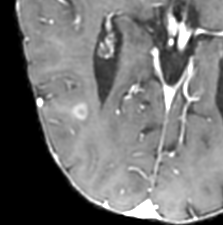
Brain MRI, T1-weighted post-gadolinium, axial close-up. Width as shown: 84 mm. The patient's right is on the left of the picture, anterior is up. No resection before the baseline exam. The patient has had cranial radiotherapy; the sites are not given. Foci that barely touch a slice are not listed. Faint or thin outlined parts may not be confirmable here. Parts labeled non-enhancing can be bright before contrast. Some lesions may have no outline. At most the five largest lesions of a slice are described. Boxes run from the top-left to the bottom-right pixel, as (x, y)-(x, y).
A metastasis, 6 × 6 mm, lies in the right temporo-occipital region. Location in the picture: box (72, 104)-(89, 119).